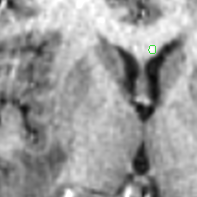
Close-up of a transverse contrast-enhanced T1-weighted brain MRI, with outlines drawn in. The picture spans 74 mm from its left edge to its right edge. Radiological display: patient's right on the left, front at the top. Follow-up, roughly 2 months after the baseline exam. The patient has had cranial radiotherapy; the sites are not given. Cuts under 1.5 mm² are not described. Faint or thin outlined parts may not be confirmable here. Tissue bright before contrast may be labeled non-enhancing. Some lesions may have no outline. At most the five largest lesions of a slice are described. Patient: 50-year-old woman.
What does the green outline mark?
An enhancing nodule in or next to the corpus callosum measures 3 mm.